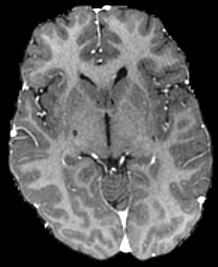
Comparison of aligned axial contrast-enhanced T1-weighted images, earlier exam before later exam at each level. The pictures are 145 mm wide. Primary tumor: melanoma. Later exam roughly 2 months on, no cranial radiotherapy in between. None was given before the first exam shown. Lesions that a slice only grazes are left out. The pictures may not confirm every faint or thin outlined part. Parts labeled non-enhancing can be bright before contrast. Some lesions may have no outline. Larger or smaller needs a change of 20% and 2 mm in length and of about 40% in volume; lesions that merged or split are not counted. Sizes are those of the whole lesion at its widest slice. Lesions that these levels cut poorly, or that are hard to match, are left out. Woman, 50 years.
Level 1, earlier: no lesion outlined.
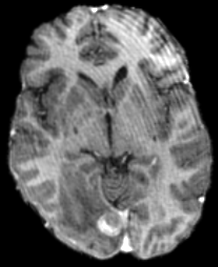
Level 1, later: the lesion near the tentorium on the right is new, measuring 19 mm.
Findings: Outlined metastases on the whole exam: none earlier, one now. Their total volume went from 0 to 2.3 mL. Among the lesions described: one new.
Impression: New lesion near the tentorium on the right.